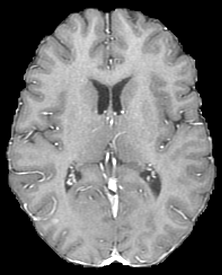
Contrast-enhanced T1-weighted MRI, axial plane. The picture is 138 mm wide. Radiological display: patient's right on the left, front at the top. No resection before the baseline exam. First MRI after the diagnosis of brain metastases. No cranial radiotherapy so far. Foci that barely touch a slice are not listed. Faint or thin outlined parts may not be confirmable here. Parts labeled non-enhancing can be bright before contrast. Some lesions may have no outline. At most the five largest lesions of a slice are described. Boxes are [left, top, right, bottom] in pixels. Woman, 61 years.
{"lesion 1": "metastatic lesion in the right occipital lobe, 6 × 4 mm, with a part labeled non-enhancing; box [50, 219, 59, 224]"}